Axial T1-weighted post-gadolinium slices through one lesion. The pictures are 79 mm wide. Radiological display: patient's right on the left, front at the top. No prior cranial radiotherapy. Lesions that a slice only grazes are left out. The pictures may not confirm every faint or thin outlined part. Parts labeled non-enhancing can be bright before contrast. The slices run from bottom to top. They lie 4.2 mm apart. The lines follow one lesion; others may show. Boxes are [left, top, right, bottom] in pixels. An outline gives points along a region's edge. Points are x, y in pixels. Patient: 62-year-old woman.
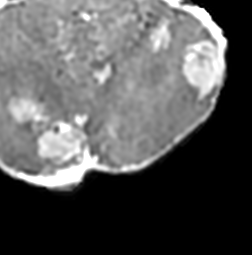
Slice 1: the lesion has no outline here.
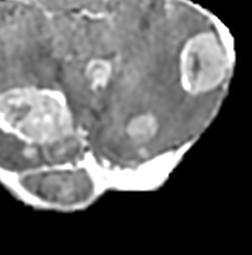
Slice 2: 11 × 9 mm, outline 139,114 154,114 159,130 152,138 134,145 122,128.
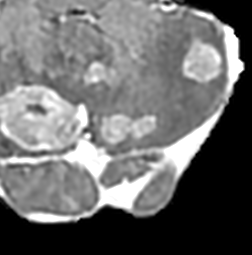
Slice 3: 19 × 10 mm, outline 116,113 128,117 154,115 158,127 146,140 105,144 98,133 100,122.
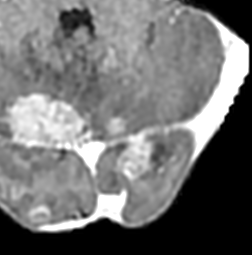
Slice 4: 22 × 13 mm, outline 112,115 126,118 133,133 146,131 153,145 149,170 135,180 125,178 114,165 124,147 104,132 104,121.
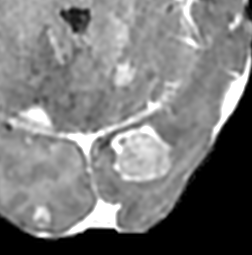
Slice 5: 21 × 20 mm, outline 141,124 150,124 171,145 171,172 155,182 129,185 113,170 111,140 116,133.
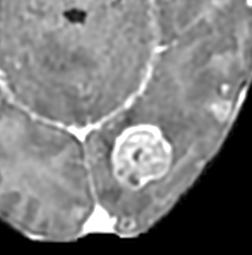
Slice 6: 23 × 21 mm, outline 132,124 157,124 174,151 171,172 137,192 118,184 110,166 115,136.
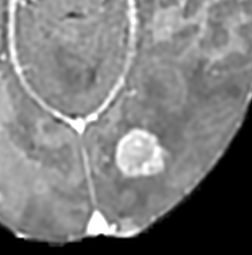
Slice 7: 17 × 17 mm, outline 133,128 151,130 165,147 168,161 160,174 125,179 117,171 114,145.
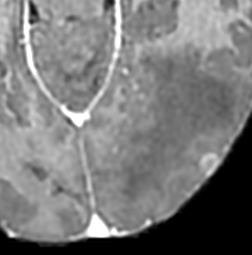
Slice 8: 4 mm, faint, box [138, 146, 149, 151].
{"lesion": "metastasis near the tentorium on the left", "size": "23 × 21 mm axial, 28 mm high, 5.1 mL"}